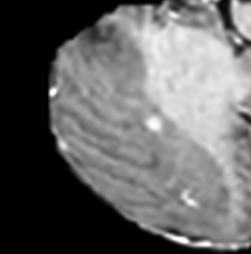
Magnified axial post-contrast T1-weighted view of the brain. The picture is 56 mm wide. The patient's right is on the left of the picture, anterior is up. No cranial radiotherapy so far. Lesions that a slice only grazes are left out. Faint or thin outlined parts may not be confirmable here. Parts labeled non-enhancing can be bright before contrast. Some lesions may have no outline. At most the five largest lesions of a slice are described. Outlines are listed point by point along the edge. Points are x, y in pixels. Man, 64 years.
There is a metastasis in the right cerebellar hemisphere, measuring 5 × 4 mm. Position: outline 147,115 159,117 162,123 161,133 155,134 143,126 143,119.